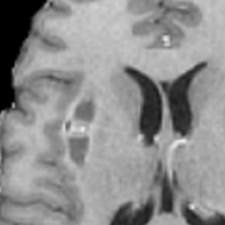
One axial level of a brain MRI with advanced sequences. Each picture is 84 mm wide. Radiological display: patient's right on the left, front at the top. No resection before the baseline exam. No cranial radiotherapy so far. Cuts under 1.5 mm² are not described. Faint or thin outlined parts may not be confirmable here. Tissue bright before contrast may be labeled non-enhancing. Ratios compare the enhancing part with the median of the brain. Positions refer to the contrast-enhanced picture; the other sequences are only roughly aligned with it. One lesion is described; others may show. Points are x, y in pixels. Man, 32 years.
Post-contrast T1-weighted image.
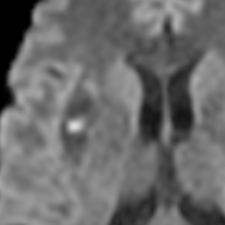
Diffusion-weighted image.
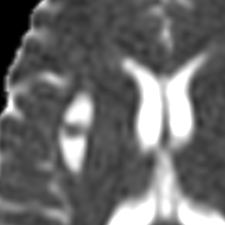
ADC map.
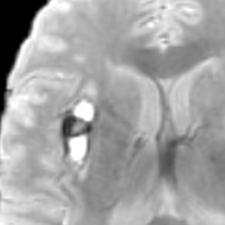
Susceptibility-weighted image.
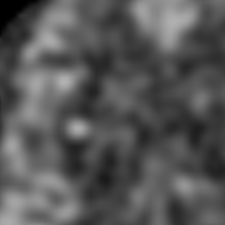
Arterial spin labeling perfusion image.
- In the right cerebral hemisphere there is a lesion, 28 × 15 mm. Position: (76, 131).